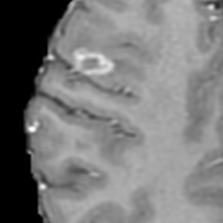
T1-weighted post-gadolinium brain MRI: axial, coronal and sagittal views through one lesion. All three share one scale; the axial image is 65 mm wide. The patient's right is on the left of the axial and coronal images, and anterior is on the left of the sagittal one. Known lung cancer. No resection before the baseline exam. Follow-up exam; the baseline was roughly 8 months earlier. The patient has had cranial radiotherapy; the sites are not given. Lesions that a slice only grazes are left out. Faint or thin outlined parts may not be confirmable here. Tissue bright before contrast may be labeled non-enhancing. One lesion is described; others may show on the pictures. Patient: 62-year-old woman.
Axial: 13 × 8 mm.
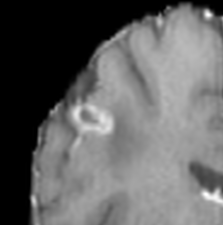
Coronal: 14 × 10 mm.
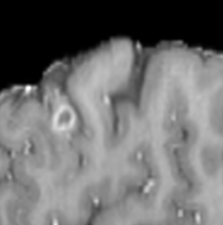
Sagittal: 10 × 8 mm.
There is a metastasis in the right frontal lobe. It measures 13 × 8 mm in the axial plane and 10 mm in total height, with a volume of 0.50 mL. The non-enhancing core makes up 10% of its volume.